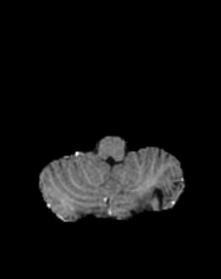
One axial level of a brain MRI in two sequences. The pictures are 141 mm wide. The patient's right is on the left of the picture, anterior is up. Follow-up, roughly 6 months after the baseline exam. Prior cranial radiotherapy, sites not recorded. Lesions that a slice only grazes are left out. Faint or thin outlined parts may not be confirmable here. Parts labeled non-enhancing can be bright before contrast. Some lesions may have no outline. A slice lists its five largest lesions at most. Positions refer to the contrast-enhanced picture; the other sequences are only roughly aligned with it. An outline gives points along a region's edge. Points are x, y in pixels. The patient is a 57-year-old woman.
T1-weighted post-gadolinium image.
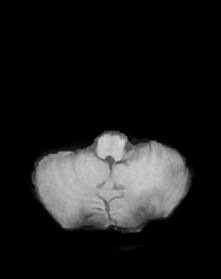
Pre-contrast T1-weighted image.
There is a surgical cavity in the right posterior fossa, 12 × 10 mm on this slice. Position: parts at outline 89,213 98,221 97,227 82,227 81,218 and outline 136,213 146,214 146,220 142,223 134,222 134,216. A resection cavity of 14 × 7 mm lies in the left cerebellar hemisphere. Position: outline 156,188 161,189 164,194 163,207 161,209 159,209 159,203 155,199 153,199 153,192.